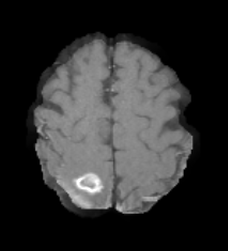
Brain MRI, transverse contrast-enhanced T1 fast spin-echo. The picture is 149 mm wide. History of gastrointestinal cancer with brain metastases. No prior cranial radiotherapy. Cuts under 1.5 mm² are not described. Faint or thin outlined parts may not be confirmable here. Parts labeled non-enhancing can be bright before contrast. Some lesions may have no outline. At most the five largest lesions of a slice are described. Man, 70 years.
There is a surgical cavity in the right frontoparietal region, 12 × 12 mm on this slice. There is enhancement along the surgical cavity in the right frontoparietal region, measuring 21 × 15 mm in two parts.